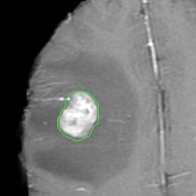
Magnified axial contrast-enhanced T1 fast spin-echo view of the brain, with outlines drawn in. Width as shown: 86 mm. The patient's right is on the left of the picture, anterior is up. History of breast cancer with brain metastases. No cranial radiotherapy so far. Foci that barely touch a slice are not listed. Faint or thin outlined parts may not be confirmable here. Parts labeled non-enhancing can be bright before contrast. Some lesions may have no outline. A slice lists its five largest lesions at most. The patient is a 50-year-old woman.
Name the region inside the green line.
In the right frontal lobe there is an enhancing lesion, 22 × 17 mm.